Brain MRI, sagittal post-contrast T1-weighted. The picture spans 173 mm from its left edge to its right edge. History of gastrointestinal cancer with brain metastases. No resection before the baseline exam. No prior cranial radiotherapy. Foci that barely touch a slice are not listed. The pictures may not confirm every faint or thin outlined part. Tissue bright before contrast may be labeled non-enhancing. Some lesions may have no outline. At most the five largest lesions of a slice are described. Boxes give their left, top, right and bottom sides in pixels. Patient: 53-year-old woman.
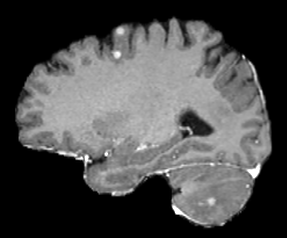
This slice shows three metastases. A metastasis, 6 × 6 mm, lies in the left frontal lobe. In the picture: box left=112, top=50, right=121, bottom=59. An enhancing lesion, 7 × 6 mm, lies in the left frontal lobe. Location in the picture: box left=115, top=27, right=125, bottom=36. A metastasis, 6 × 6 mm, lies in the left cerebellar hemisphere. Location in the picture: box left=206, top=197, right=216, bottom=207.